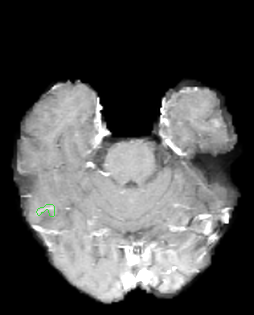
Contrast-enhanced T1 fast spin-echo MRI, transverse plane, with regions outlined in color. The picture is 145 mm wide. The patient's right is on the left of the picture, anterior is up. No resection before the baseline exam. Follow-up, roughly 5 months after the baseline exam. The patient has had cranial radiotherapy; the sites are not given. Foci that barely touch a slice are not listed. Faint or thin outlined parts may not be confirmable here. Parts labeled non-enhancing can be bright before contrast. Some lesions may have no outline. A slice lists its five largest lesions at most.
Green: tumor.
In the right temporal lobe there is enhancing tissue at the cavity margin, 10 mm long and up to 3 mm thick. It barely stands out from the surrounding brain here.